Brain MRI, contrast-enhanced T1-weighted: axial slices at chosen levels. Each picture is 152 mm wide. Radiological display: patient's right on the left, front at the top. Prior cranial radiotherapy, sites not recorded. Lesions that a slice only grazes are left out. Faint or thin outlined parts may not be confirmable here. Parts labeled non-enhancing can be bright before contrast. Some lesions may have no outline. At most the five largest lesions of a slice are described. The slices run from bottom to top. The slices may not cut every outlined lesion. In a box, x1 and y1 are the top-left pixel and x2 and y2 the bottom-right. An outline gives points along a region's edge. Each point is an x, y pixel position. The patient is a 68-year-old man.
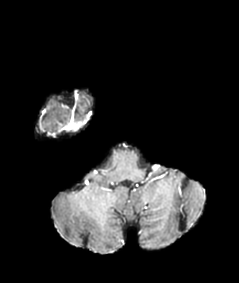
Slice 1: No metastasis recorded here.
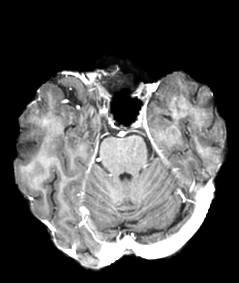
Slice 2: No metastasis recorded here.
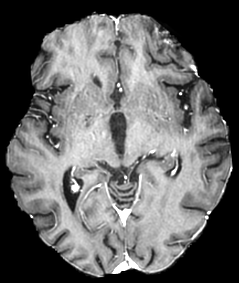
Slice 3: No lesion marked on this slice.
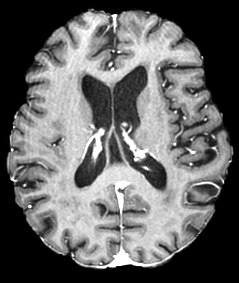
Slice 4: No lesion marked on this slice.
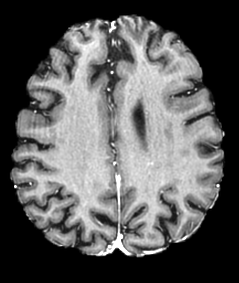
Slice 5: Faint lesion in the left frontoparietal region, 6 × 4 mm, (151, 163).
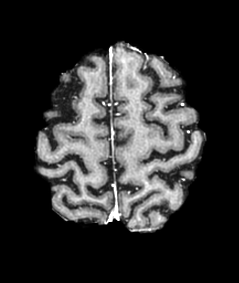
Slice 6: No metastasis is outlined at this level.
{"metastasis": "single, 6 × 4 mm in the left frontoparietal region, 0.03 mL"}